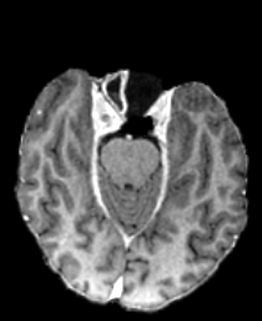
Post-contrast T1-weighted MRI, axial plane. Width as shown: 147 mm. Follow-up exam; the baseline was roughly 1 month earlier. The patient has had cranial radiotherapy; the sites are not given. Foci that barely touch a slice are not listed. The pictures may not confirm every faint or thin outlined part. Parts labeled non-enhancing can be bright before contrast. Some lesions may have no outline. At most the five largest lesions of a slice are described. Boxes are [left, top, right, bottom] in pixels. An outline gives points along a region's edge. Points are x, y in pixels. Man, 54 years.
- Three lesions are outlined on this slice.
- In the right temporal lobe there is an enhancing lesion, 5 mm. In the picture: box [37, 108, 42, 116].
- An enhancing metastasis, 40 × 8 mm, lies near the tentorium on the right. Position: outline 94,146 97,146 97,178 100,180 101,194 104,197 105,206 110,210 109,216 97,204 96,195 92,188 92,151.
- A metastasis, 37 × 8 mm, lies near the tentorium on the left. Position: outline 165,147 167,150 166,156 168,167 167,188 166,193 163,196 162,204 160,205 162,207 158,212 154,212 153,211 156,200 158,198 159,188 162,186 163,175 162,160 159,157 159,152.